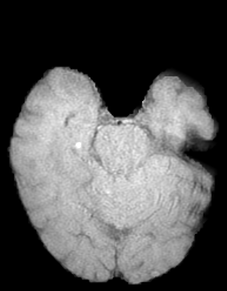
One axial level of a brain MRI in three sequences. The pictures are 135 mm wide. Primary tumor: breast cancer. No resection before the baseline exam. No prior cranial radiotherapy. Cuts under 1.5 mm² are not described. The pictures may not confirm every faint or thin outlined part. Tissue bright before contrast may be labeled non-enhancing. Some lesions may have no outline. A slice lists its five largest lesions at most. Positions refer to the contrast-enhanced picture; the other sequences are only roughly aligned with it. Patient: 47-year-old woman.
Unenhanced T1-weighted image.
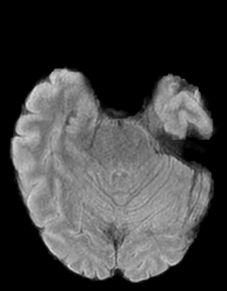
T2 FLAIR image.
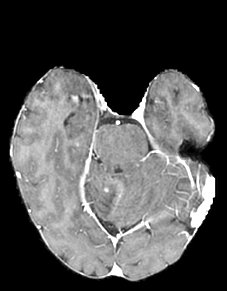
Post-contrast T1-weighted image.
This slice shows two metastases. There is a metastatic lesion in the right temporal lobe, measuring 4 mm. It has a part labeled non-enhancing. No surrounding edema is seen on this slice. An enhancing lesion in the right medial cerebellum measures 5 mm. No surrounding edema is seen on this slice.